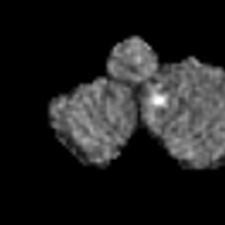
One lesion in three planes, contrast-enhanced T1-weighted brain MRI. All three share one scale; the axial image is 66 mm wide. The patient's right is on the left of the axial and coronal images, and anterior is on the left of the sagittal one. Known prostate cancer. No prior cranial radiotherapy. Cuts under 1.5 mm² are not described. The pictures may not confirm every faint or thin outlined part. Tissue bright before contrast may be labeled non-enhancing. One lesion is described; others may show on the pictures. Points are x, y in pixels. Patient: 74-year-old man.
Axial: 7 × 6 mm, (156, 100).
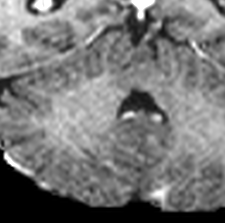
Coronal: 7 × 5 mm, (160, 193).
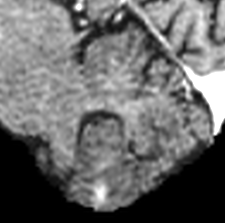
Sagittal: 7 × 6 mm, (101, 189).
The images show an enhancing metastasis in the left medial cerebellum. Overall size: 7 × 6 mm axially, 7 mm craniocaudally; volume 0.08 mL.